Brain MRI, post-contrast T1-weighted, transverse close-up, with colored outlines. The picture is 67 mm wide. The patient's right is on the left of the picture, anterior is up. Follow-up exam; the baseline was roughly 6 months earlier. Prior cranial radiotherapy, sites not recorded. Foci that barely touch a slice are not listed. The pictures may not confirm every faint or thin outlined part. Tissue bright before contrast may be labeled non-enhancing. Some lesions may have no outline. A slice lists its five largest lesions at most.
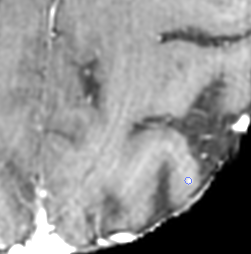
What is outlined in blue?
In the left parietal lobe there is an enhancing lesion, 2 mm.